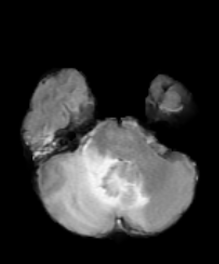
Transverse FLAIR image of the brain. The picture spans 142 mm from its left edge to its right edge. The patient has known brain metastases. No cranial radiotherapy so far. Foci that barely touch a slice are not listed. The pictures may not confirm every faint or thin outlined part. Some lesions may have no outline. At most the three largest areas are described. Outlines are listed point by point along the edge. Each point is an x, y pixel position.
- Edema of 66 × 53 mm surrounds a 27 × 20 mm lesion near the tentorium on the right. Extent of the bright signal: outline 91,140 101,154 110,151 118,158 122,170 131,178 143,179 145,192 150,197 143,224 130,223 124,216 116,214 105,226 80,229 69,224 50,203 50,197 64,192 69,178 64,159.